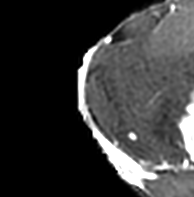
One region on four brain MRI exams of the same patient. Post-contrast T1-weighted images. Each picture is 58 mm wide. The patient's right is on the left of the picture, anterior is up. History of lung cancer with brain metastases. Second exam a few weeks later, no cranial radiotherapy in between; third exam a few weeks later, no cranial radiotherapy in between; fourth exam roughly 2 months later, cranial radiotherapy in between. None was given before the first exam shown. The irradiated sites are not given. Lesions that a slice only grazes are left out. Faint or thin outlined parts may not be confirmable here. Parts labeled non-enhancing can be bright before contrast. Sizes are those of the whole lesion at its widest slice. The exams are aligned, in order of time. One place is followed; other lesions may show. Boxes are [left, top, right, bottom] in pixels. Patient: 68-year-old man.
First exam: 4 mm, 0.01 mL, box [128, 132, 137, 142].
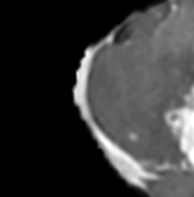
Second exam: 4 mm, 0.02 mL, box [128, 132, 139, 142].
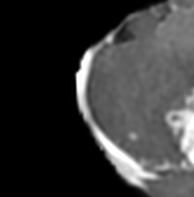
Third exam: 4 mm, 0.02 mL, faint, box [128, 132, 140, 142].
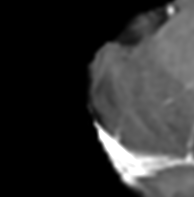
Fourth exam: no lesion outlined at this place.
The images follow a lesion in the right cerebellar hemisphere. On the second exam, it measures 4 mm, previously 4 mm (volume 0.01 to 0.02 mL). On the third exam, it measures 4 mm against 4 mm before (volume 0.02 to 0.02 mL). On the fourth exam, it is not outlined any more (4 mm before).